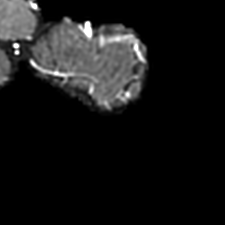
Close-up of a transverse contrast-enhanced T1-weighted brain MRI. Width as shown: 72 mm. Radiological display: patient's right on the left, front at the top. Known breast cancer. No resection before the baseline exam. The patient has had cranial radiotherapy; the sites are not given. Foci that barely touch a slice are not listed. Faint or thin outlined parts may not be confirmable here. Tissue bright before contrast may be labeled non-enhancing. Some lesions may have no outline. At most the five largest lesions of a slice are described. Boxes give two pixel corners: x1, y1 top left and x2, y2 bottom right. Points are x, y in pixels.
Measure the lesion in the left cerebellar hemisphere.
About 3 mm.
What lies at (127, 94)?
There is a metastasis in the left cerebellar hemisphere, measuring 3 mm.